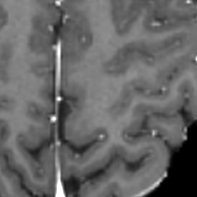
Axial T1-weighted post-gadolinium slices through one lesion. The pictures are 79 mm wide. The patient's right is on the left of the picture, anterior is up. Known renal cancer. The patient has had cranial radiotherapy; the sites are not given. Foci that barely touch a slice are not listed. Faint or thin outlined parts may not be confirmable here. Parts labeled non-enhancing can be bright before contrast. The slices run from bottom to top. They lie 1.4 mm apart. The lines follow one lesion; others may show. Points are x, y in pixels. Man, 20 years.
Slice 1: the lesion has no outline here.
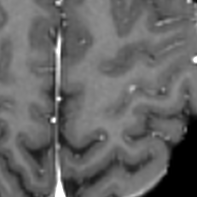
Slice 2: 3 mm, (132, 87).
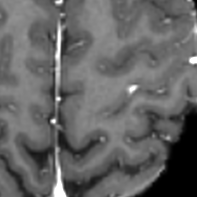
Slice 3: 7 × 4 mm, (129, 89).
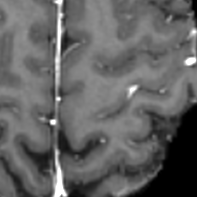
Slice 4: 7 × 4 mm, (132, 88).
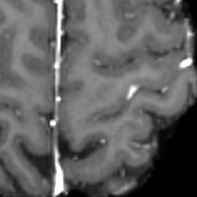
Slice 5: 8 × 4 mm, (133, 88).
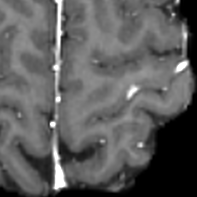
Slice 6: 9 × 5 mm, (134, 88).
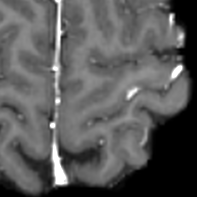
Slice 7: 8 × 4 mm, (129, 93).
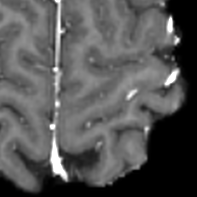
Slice 8: 6 × 4 mm, (129, 93).
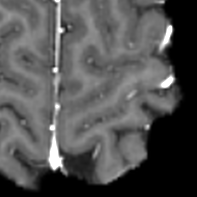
Slice 9: 6 × 2 mm, faint, (132, 92).
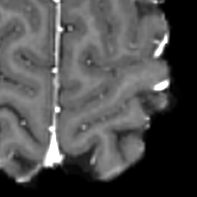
Slice 10: the lesion has no outline here.
- There is a metastasis in the left frontoparietal region.
- Overall size: 9 × 5 mm axially, 12 mm craniocaudally; volume 0.16 mL.